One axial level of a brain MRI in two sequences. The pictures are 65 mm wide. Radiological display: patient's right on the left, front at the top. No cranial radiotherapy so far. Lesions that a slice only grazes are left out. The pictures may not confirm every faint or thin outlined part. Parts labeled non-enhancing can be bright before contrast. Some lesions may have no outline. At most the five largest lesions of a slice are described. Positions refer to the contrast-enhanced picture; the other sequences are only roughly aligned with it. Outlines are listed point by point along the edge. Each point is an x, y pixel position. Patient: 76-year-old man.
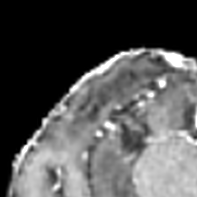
Contrast-enhanced T1-weighted image.
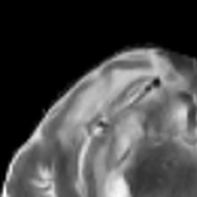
T2-weighted image.
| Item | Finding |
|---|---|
| Cavity | in the right cerebral hemisphere, 18 × 13 mm, edema 37 × 14 mm; outline 127,105 137,106 141,122 152,134 145,139 143,152 124,153 124,146 117,134 119,127 106,117 110,111 124,109 |
| Lesion 1 | enhancement along the surgical cavity in the right cerebral hemisphere, 6 × 3 mm, faint; outline 127,118 130,118 132,123 135,126 137,124 140,124 141,125 141,129 140,130 131,130 130,128 126,125 126,119 |